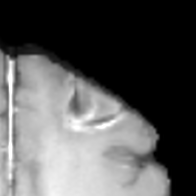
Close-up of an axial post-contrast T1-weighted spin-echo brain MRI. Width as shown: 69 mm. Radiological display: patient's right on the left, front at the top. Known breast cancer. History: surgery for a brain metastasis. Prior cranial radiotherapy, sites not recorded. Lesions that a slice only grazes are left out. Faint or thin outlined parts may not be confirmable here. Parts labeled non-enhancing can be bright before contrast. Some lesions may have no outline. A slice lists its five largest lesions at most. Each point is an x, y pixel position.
Postoperative cavity in the left frontal lobe, 20 × 19 mm. Position: (92, 106). In the left frontal lobe there is enhancement along the surgical cavity, 2 mm. Its enhancement is faint at this level. In the picture: (81, 124).